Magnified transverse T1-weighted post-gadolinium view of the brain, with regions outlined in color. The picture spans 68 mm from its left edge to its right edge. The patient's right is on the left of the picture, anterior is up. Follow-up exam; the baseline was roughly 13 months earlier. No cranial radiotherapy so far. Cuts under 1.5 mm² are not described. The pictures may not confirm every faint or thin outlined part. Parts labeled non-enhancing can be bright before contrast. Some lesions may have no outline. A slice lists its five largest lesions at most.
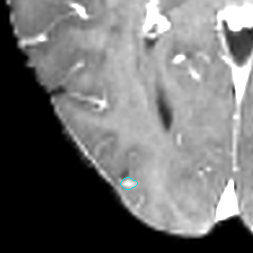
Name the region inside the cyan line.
In the right occipital lobe there is an enhancing metastasis, 4 mm.